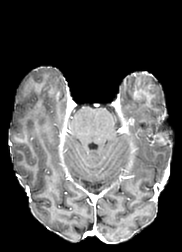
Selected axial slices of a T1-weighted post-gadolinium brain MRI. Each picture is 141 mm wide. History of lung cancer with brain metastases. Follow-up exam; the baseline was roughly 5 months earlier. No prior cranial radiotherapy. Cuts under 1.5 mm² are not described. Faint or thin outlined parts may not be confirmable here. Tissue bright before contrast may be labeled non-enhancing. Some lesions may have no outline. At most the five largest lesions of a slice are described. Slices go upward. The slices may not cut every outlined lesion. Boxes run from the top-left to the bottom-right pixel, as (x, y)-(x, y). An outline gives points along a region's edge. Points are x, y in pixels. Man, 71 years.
Slice 1: No metastasis recorded here.
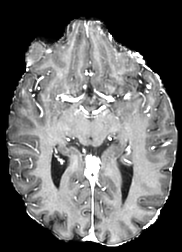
Slice 2: No lesion marked on this slice.
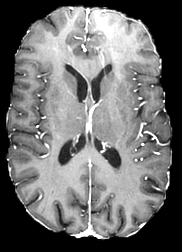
Slice 3: No lesion marked on this slice.
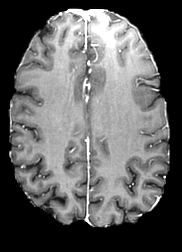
Slice 4: No lesion marked on this slice.
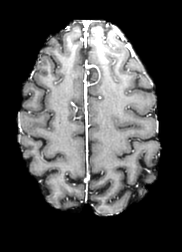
Slice 5: Lesion in the right parietal lobe, 2 mm, box (47, 183)-(50, 186).
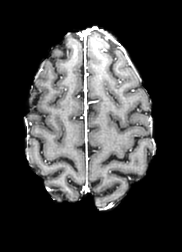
Slice 6: No lesion marked on this slice.
A single metastasis is outlined in the right parietal lobe: 2 mm, 0.004 mL.